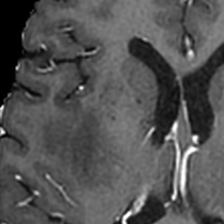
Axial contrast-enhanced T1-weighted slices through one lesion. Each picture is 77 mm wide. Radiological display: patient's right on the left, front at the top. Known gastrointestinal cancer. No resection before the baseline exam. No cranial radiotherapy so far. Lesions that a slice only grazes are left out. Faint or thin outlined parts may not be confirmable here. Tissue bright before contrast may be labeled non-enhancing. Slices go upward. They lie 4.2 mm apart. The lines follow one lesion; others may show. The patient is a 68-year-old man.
Slice 1: the lesion has no outline here.
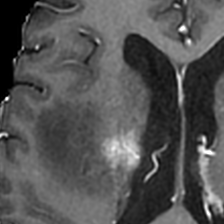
Slice 2: 16 × 16 mm.
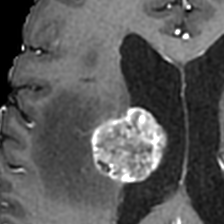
Slice 3: 28 × 26 mm, with a non-enhancing core.
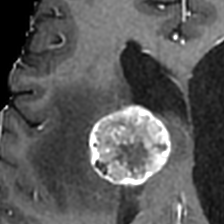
Slice 4: 30 × 28 mm, with a non-enhancing core.
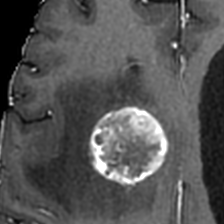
Slice 5: 29 × 27 mm, with a non-enhancing core.
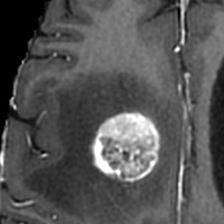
Slice 6: 26 × 25 mm, with a non-enhancing core.
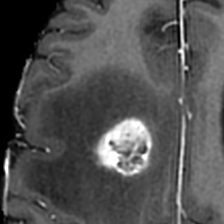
Slice 7: 21 × 19 mm, with a non-enhancing core.
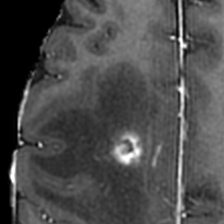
Slice 8: 12 × 10 mm.
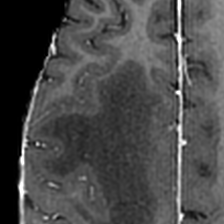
Slice 9: the lesion has no outline here.
There is a metastasis in the right cerebral hemisphere. Overall size: 30 × 28 mm axially, 29 mm craniocaudally; volume 11 mL. About 28% of the lesion does not enhance.